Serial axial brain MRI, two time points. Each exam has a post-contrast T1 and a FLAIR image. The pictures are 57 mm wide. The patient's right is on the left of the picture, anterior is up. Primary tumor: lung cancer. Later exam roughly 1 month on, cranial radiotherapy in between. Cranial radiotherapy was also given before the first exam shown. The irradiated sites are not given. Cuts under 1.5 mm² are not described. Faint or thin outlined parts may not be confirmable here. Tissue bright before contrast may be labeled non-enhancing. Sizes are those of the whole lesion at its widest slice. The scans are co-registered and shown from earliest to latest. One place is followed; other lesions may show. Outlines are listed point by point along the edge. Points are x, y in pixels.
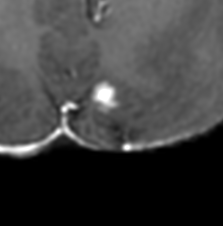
First exam: 9 × 7 mm, 0.20 mL, outline (101, 81) (112, 85) (115, 98) (120, 102) (117, 109) (107, 115) (101, 114) (90, 100) (94, 86).
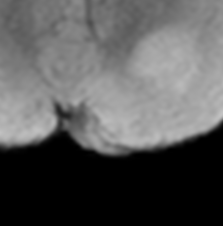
First exam, FLAIR image.
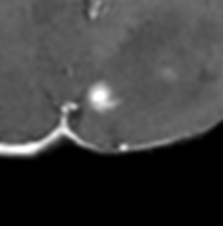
Second exam: 9 × 6 mm, 0.21 mL, outline (99, 79) (109, 82) (118, 98) (117, 106) (108, 112) (99, 112) (87, 103) (87, 88).
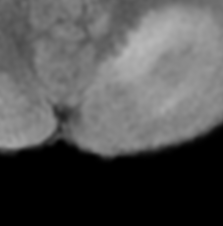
Second exam, FLAIR: edema 36 × 26 mm at this level.
- A metastasis in the left medial cerebellum is followed.
- On the second exam, it shows no clear change in size (9 mm, previously 9 mm).